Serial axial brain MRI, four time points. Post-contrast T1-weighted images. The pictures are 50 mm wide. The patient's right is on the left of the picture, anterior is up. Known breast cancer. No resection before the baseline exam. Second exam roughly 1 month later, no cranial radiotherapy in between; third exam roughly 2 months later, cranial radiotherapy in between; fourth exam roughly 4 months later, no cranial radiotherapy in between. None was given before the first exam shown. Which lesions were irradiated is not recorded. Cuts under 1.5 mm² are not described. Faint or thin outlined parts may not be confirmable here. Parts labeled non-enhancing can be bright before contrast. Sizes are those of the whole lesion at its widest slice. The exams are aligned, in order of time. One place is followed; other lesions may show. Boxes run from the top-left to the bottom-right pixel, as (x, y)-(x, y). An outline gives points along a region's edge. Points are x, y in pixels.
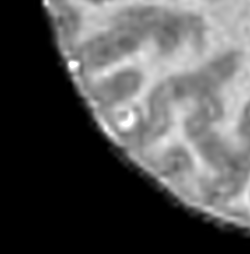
First exam: 7 × 6 mm, 0.09 mL, outline (119, 100) (128, 101) (140, 115) (139, 124) (129, 133) (116, 132) (107, 118) (108, 109).
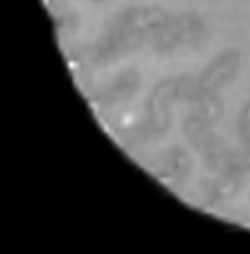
Second exam: 4 mm, 0.02 mL, box (118, 111)-(133, 129).
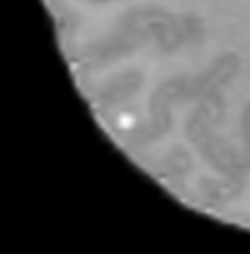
Third exam: 4 mm, 0.03 mL, box (121, 111)-(136, 129).
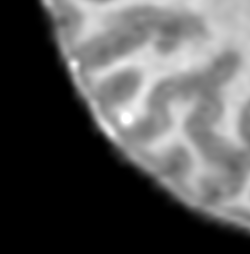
Fourth exam: 4 mm, 0.03 mL, box (118, 111)-(134, 126).
The images follow a metastasis in the right parietal lobe. On the second exam, it decreased from 7 to 4 mm. On the third exam, it measures 4 mm against 4 mm before (volume 0.02 to 0.03 mL). On the fourth exam, it is about the same size (4 and 4 mm).